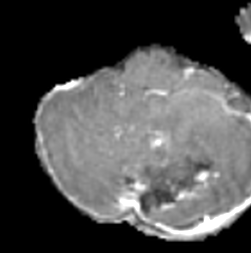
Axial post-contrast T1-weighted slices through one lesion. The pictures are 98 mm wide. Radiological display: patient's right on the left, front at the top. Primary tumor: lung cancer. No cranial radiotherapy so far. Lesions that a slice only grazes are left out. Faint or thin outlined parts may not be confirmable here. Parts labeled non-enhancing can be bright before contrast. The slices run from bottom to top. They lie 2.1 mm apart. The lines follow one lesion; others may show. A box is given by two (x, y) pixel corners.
Slice 1: the lesion has no outline here.
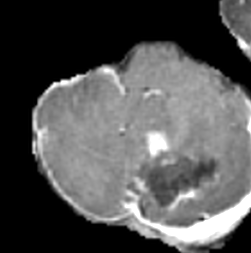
Slice 2: 9 × 5 mm, box (37, 125)-(48, 148).
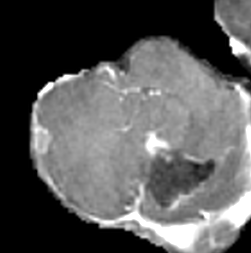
Slice 3: 12 × 9 mm, box (32, 125)-(53, 154).
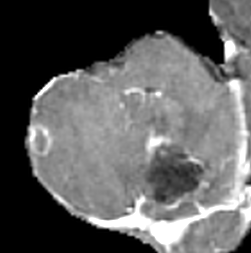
Slice 4: 14 × 11 mm, with a non-enhancing core, box (26, 123)-(54, 158).
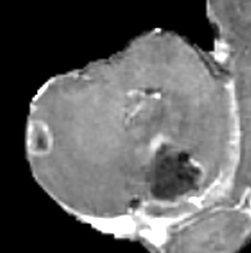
Slice 5: 16 × 13 mm, with a non-enhancing core, box (26, 120)-(54, 158).
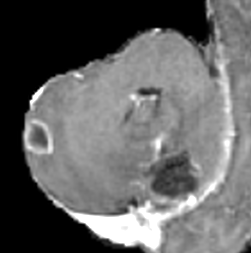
Slice 6: 16 × 13 mm, with a non-enhancing core, box (25, 118)-(54, 158).
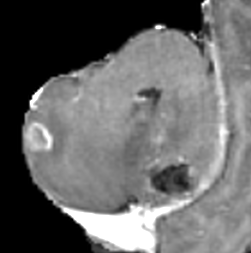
Slice 7: 15 × 12 mm, with a non-enhancing core, box (25, 120)-(54, 152).
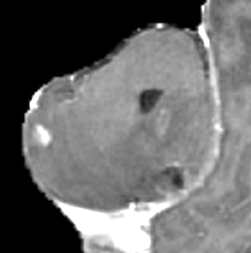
Slice 8: 11 × 8 mm, box (32, 123)-(54, 147).
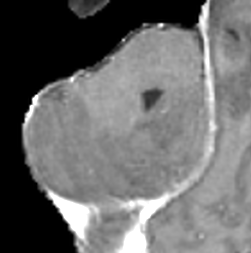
Slice 9: the lesion has no outline here.
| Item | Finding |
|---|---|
| Lesion | enhancing metastasis in the right cerebellar hemisphere |
| Size | 16 × 13 mm axial, 14 mm high, 1.3 mL |
| Non-enhancing core | 22% |